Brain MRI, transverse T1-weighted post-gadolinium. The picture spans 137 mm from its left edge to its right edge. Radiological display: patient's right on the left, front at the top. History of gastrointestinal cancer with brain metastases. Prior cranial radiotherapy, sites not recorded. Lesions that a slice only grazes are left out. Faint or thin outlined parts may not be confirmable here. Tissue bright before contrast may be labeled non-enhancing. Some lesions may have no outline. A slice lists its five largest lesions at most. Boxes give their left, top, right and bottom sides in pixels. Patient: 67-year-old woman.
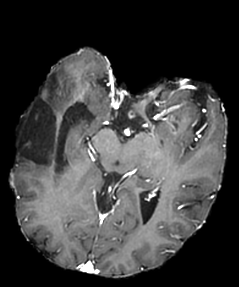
- There is a surgical cavity in the right temporal lobe, 37 × 21 mm on this slice. Position: box left=22, top=102, right=56, bottom=166.